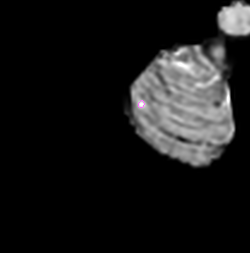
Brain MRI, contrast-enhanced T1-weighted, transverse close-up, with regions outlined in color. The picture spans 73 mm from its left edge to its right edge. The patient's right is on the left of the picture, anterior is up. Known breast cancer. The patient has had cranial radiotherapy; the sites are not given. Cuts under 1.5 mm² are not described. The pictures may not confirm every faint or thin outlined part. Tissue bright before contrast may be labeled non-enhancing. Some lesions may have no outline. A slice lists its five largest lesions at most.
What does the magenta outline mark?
An enhancing metastasis, 2 mm, lies in the right cerebellar hemisphere.